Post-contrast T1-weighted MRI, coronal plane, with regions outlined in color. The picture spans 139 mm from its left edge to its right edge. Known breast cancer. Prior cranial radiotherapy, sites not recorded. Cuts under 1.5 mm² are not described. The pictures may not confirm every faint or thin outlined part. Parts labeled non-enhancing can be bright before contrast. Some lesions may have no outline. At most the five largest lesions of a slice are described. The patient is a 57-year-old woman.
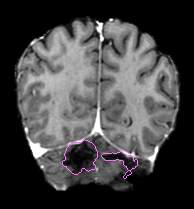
Magenta: surgical cavity.
- Postoperative cavity in the right posterior fossa, 26 × 24 mm.